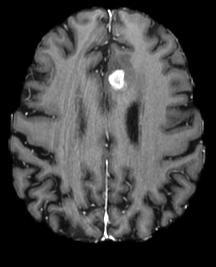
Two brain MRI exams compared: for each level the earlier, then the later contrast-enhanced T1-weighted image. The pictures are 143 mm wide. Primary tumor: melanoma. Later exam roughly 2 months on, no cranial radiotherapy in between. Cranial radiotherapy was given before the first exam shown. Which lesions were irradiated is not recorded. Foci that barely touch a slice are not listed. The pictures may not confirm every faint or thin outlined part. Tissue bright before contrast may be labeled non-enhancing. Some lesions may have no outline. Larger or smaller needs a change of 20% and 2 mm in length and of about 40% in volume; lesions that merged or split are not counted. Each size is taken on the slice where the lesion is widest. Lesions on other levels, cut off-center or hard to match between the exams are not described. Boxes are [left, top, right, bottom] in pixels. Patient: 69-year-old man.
Level 1, earlier: lesion in the paramedian frontal region, 2 mm, box [117, 34, 120, 36].
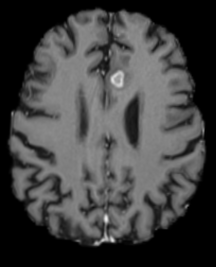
Level 1, later: the lesion in the paramedian frontal region measures 2 mm against 2 mm before (volume 0.006 to 0.005 mL), box [117, 34, 120, 36].
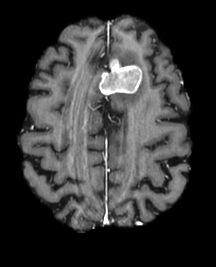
Level 2, earlier: lesion in the left frontal lobe, 32 mm.
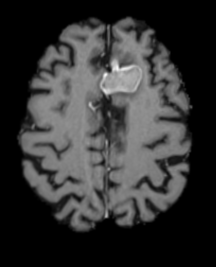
Level 2, later: the lesion in the left frontal lobe measures 31 mm, previously 32 mm (volume 9.1 to 8.3 mL).
Outlined metastases on the whole exam: two earlier, two now. Their total volume went from 9.1 to 8.3 mL.